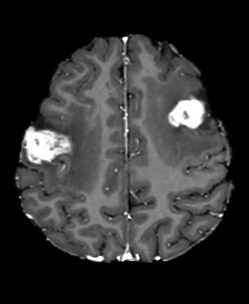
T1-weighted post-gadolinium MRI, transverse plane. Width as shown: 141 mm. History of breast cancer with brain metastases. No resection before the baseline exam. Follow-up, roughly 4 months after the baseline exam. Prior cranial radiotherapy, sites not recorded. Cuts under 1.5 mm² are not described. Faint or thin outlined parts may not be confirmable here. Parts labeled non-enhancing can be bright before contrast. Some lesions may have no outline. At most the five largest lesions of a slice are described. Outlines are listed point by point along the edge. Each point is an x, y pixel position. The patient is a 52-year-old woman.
This slice shows two metastases. An enhancing metastasis, 29 × 21 mm, lies in the right frontoparietal region. It is partly non-enhancing. In the picture: outline 29,127 35,130 50,129 62,135 67,135 71,141 71,152 58,157 51,163 45,162 39,165 30,163 27,158 26,140 23,138. A metastasis, 23 × 19 mm, lies in the left frontal lobe. A small part of it does not enhance. Location in the picture: outline 186,98 197,98 206,105 204,122 197,129 176,128 168,122 169,112.